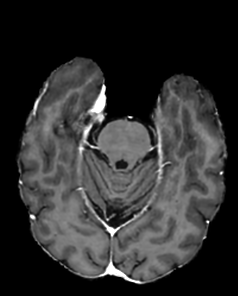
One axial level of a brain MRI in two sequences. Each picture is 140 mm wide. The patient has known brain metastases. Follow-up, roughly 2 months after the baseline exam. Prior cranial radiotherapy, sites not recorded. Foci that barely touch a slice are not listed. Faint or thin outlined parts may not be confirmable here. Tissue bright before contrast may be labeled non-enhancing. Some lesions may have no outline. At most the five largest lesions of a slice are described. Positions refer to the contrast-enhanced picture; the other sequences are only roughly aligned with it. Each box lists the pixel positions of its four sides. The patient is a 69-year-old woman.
Post-contrast T1-weighted image.
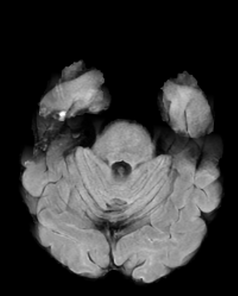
FLAIR image.
Over the right temporal region there is a sheet-like enhancing lesion, 22 mm long and up to 6 mm thick. Position: box left=91, top=85, right=106, bottom=122.